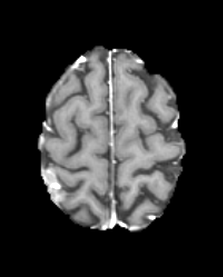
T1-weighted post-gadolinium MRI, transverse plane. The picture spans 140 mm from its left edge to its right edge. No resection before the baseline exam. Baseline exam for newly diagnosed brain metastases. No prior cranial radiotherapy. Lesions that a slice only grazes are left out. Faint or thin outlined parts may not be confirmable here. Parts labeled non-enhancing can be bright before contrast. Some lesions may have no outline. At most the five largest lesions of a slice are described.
Two lesions are outlined on this slice. There is a plaque-like enhancing deposit over the right frontoparietal region, measuring 26 mm long and up to 7 mm thick. An enhancing lesion in the left frontal lobe measures 2 mm.